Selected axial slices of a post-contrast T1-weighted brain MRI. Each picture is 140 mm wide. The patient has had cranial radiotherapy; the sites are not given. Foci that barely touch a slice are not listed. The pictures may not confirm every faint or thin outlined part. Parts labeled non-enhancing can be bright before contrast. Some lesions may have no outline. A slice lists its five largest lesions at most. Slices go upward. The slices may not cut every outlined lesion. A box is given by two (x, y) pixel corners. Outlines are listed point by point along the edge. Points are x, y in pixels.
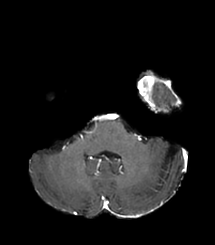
Slice 1: No metastasis is outlined at this level.
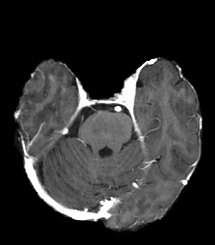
Slice 2: Thin, surface-based enhancing metastasis over the left frontotemporal region, 21 × 13 mm.
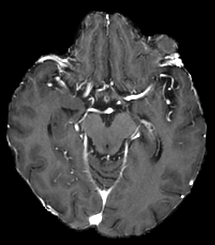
Slice 3: No metastasis is outlined at this level.
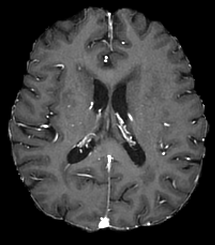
Slice 4: No metastasis is outlined at this level.
- A single metastasis is outlined over the left frontotemporal region: 21 × 13 mm, 1.1 mL.